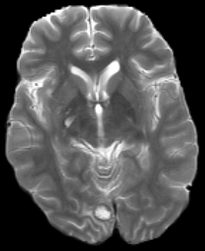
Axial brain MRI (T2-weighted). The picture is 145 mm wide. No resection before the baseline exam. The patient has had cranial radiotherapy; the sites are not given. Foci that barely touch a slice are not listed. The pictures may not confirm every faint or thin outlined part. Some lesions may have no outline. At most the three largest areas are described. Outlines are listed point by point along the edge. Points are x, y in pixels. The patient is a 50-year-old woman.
- A lesion of 15 × 14 mm near the tentorium on the right has surrounding bright signal, in keeping with edema, over 32 × 22 mm. Extent of the bright signal: outline 104,201 106,204 96,208 93,211 93,214 98,220 101,221 110,220 113,218 114,219 113,224 109,226 110,237 107,240 103,239 102,234 99,231 95,228 90,227 87,222 84,220 80,220 79,218 79,208 81,202 85,202 88,205 95,205.